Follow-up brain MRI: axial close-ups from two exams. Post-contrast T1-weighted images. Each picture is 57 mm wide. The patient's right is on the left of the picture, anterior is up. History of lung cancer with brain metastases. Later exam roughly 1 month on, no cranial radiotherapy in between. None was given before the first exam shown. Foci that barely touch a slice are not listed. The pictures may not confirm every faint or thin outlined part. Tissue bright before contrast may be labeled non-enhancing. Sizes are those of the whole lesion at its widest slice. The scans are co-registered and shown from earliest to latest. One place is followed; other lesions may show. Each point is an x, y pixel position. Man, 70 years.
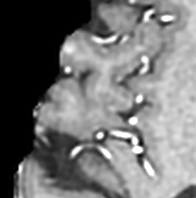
First exam: 5 × 5 mm, 0.05 mL, (70, 47).
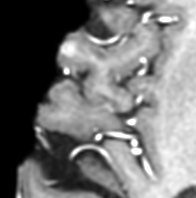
Second exam: 6 × 5 mm, 0.07 mL, (71, 49).
{"lesion": "metastasis in the right frontal lobe", "second exam": "measures 6 mm, previously 5 mm (volume 0.05 to 0.07 mL)"}